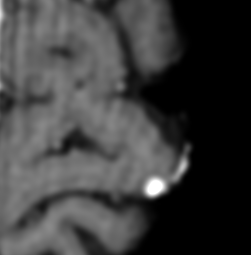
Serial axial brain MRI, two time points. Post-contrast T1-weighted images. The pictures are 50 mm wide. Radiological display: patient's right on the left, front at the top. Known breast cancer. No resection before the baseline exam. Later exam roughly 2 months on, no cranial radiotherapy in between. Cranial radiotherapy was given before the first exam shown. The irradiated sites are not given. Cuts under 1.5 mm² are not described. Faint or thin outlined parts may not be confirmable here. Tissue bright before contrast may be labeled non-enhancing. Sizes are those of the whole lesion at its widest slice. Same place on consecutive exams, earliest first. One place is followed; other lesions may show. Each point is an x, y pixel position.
First exam: 6 × 5 mm, 0.05 mL, (153, 189).
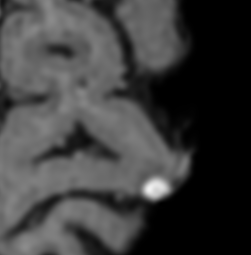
Second exam: 6 × 5 mm, 0.08 mL, (152, 190).
- Target: a lesion at the surface of the left frontoparietal region.
- On the second exam, it measures 6 mm, previously 6 mm (volume 0.05 to 0.08 mL).